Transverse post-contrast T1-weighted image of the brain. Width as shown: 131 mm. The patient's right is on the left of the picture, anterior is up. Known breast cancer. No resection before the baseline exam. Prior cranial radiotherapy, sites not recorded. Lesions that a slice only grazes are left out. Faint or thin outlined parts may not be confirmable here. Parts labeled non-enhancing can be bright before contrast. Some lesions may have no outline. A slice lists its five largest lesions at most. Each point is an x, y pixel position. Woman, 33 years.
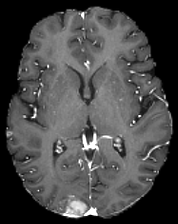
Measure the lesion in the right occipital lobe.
About 21 × 17 mm.
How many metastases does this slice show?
Two: 6 × 5 mm in the right temporal lobe and 21 × 17 mm in the right occipital lobe.
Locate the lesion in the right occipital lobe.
(71, 207).